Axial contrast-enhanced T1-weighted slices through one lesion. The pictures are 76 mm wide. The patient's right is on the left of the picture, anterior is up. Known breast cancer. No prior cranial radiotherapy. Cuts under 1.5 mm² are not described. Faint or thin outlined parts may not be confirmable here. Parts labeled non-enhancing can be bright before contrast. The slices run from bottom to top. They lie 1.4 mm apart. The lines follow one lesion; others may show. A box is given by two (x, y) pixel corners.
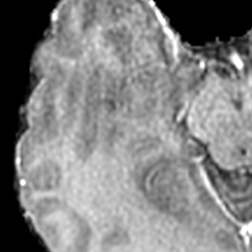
Slice 1: the lesion has no outline here.
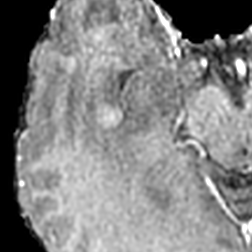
Slice 2: 8 × 8 mm, box (99, 104)-(123, 128).
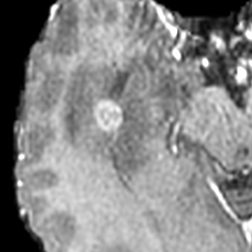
Slice 3: 10 × 8 mm, box (92, 102)-(123, 130).
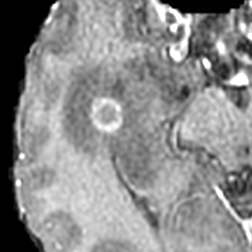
Slice 4: 12 × 11 mm, box (88, 97)-(123, 132).
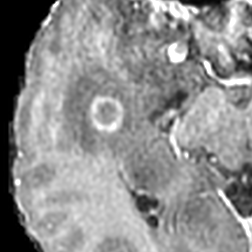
Slice 5: 12 × 11 mm, box (88, 95)-(125, 132).
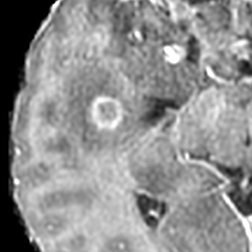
Slice 6: 12 × 10 mm, box (88, 95)-(125, 130).
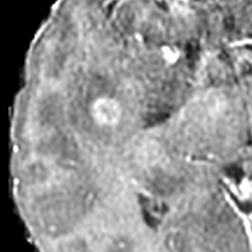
Slice 7: 11 × 10 mm, box (90, 97)-(121, 127).
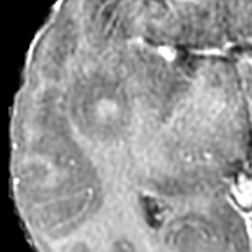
Slice 8: 8 × 8 mm, box (93, 97)-(120, 123).
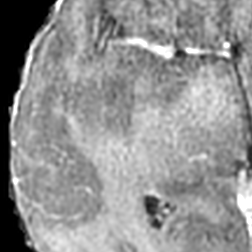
Slice 9: 2 mm, faint, box (102, 104)-(107, 111).
- There is a metastatic lesion in the right temporal lobe.
- It measures 12 × 11 mm in the axial plane and 10 mm in total height, with a volume of 0.66 mL.